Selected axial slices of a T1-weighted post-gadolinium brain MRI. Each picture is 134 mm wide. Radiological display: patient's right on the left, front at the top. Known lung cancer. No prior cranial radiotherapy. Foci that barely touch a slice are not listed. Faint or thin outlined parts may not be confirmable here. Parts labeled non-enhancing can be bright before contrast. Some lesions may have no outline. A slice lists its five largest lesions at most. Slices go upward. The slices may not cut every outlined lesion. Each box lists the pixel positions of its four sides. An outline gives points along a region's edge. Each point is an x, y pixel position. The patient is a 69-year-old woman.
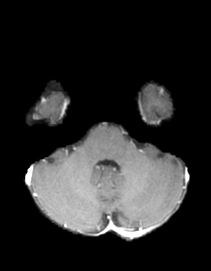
Slice 1: No lesion marked on this slice.
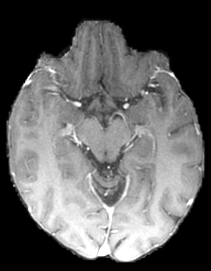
Slice 2: No metastasis recorded here.
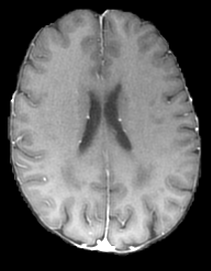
Slice 3: Faint lesion in the right parieto-occipital region, 3 mm, box left=88, top=232, right=92, bottom=234.
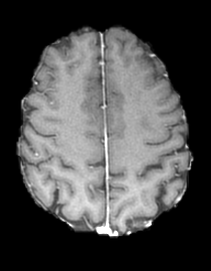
Slice 4: No metastasis recorded here.
One metastasis of 3 mm (0.008 mL) lies in the right parieto-occipital region.